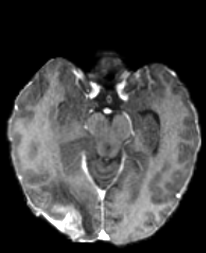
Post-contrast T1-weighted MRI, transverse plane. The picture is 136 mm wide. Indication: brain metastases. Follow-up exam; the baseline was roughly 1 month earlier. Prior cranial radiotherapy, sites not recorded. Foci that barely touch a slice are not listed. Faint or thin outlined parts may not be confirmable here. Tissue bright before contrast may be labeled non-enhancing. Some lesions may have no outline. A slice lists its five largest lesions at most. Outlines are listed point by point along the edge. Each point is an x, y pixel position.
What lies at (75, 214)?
Enhancing tissue at the cavity margin, 26 mm long and up to 6 mm thick, lies over the right cerebral hemisphere.
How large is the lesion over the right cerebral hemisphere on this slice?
About 26 mm long and up to 6 mm thick.